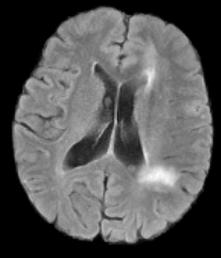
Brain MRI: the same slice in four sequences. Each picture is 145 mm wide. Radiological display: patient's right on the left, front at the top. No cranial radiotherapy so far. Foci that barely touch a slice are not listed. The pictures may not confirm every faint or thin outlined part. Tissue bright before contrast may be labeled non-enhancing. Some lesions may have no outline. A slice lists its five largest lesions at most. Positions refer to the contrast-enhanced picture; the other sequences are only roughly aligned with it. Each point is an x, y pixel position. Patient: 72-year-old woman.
FLAIR image.
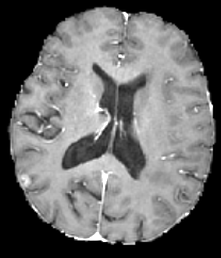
T1-weighted post-gadolinium image.
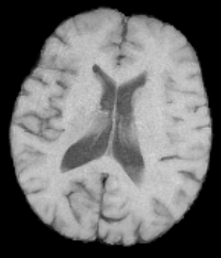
Unenhanced T1-weighted image.
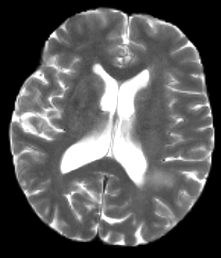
T2-weighted image.
{"lesion 1": "enhancing lesion in the right temporoparietal region, 10 × 6 mm; (26, 178)"}